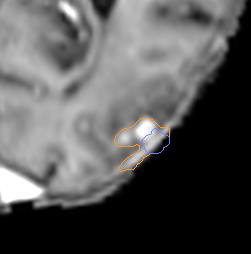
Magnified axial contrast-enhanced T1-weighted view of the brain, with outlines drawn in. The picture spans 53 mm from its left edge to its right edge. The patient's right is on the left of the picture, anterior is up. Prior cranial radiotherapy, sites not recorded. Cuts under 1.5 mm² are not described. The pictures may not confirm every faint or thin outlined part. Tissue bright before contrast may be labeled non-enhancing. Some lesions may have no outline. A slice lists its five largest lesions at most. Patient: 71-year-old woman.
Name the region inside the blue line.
The non-enhancing core, 6 × 5 mm.
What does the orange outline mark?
Over the left parieto-occipital region there is a thin, surface-based enhancing metastasis, 14 × 9 mm. Its center does not enhance.